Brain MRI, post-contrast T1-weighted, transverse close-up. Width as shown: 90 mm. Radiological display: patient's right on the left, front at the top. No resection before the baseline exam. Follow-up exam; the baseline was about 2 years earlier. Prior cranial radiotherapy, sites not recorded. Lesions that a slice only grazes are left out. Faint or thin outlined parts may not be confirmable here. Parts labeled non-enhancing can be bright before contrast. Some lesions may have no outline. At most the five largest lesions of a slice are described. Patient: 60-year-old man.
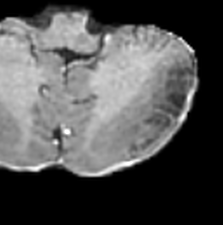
A thin, surface-based enhancing metastasis, 22 mm from end to end in three parts in the part shown, lies over the right cerebellar hemisphere. There is a plaque-like enhancing deposit over the left cerebellar hemisphere, measuring 56 mm long and up to 4 mm thick.